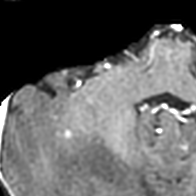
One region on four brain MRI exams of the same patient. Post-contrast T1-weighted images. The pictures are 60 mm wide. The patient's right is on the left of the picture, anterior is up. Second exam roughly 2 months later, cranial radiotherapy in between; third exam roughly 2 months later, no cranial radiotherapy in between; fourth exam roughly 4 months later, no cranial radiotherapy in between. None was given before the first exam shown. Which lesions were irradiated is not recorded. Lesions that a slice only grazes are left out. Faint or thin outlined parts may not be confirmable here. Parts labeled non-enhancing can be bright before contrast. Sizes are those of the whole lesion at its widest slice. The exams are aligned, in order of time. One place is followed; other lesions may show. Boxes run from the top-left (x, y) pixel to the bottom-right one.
First exam: 3 mm, 0.01 mL, box (63, 129) to (72, 138).
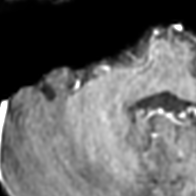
Second exam: no lesion outlined at this place.
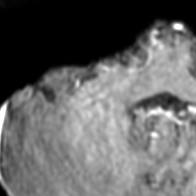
Third exam: no lesion outlined at this place.
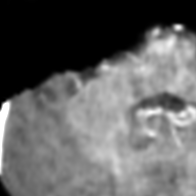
Fourth exam: no lesion outlined at this place.
Findings: The images follow a lesion in the right cerebellar hemisphere. On the second exam, it has no outline now; it measured 3 mm. On the third exam, it still has no outline. On the fourth exam, it still has no outline.
Impression: Lesion in the right cerebellar hemisphere: no longer outlined.